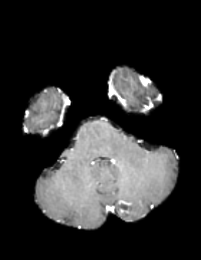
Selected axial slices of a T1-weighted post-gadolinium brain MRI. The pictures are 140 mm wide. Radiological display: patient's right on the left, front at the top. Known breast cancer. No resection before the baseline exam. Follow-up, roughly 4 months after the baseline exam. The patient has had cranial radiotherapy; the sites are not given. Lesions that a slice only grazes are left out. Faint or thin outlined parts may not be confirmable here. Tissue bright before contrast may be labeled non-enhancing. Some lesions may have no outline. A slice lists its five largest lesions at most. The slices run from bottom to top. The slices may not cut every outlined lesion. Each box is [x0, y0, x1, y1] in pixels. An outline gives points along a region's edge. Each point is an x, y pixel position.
Slice 1: Enhancing lesion in the left cerebellar hemisphere, 12 × 10 mm, box [118, 200, 131, 214].
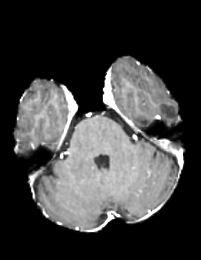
Slice 2: Surgical cavity in the left temporal lobe, 16 × 8 mm; box [161, 104, 179, 121].
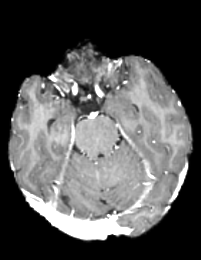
Slice 3: Surgical cavity near the tentorium on the right, 9 × 6 mm; box [60, 194, 69, 205].
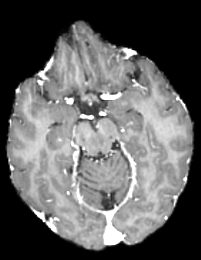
Slice 4: No metastasis recorded here.
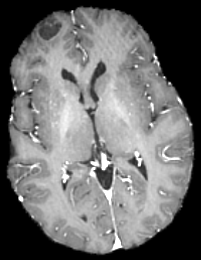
Slice 5: Largely non-enhancing lesion in the right frontal lobe, 20 × 15 mm, box [37, 17, 63, 42].
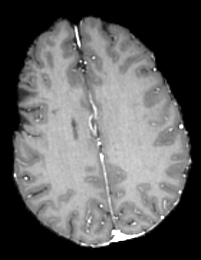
Slice 6: No metastasis recorded here.
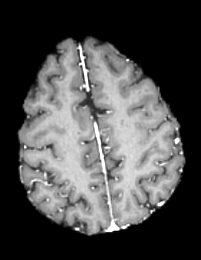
Slice 7: No metastasis recorded here.
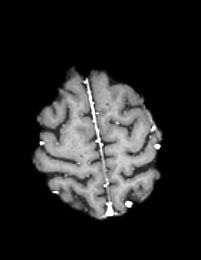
Slice 8: No metastasis recorded here.
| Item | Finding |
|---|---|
| Metastases | 2, total 2.7 mL |
| Largest by volume | 20 × 15 mm in the right frontal lobe |
| Compartments | 1 supratentorial, 1 infratentorial |
| Cavity | in the left temporal lobe, 16 × 8 mm, with no outlined tumor touching it |
| Cavity 2 | near the tentorium on the right, 9 × 6 mm, with no outlined tumor touching it |